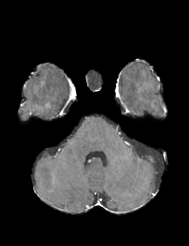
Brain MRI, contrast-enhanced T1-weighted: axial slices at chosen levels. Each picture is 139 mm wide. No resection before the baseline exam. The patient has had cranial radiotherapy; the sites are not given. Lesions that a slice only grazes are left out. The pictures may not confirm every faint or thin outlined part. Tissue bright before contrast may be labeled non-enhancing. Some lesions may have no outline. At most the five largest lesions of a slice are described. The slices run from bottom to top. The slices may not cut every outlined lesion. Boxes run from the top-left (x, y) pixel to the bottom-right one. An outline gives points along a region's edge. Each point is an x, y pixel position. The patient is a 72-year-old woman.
Slice 1: No metastasis recorded here.
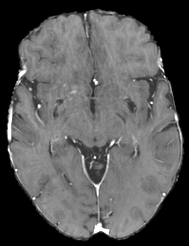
Slice 2: No metastasis is outlined at this level.
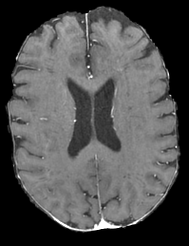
Slice 3: No metastasis recorded here.
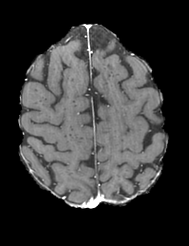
Slice 4: No metastasis recorded here.
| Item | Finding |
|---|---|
| Metastases | none outlined |